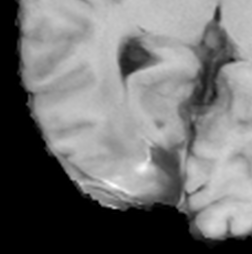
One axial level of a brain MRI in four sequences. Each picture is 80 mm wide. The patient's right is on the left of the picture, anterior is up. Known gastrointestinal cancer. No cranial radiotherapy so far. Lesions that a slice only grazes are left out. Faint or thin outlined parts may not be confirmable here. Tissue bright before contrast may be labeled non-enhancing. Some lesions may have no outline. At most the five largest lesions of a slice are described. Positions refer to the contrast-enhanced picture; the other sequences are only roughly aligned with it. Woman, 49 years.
Unenhanced T1-weighted image.
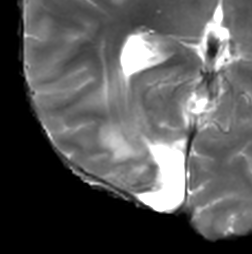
T2-weighted image.
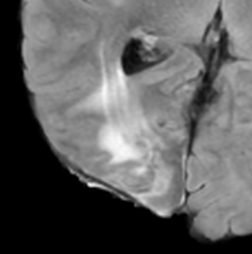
T2 FLAIR image.
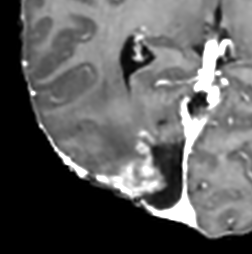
T1-weighted post-gadolinium image.
- Postoperative cavity near the tentorium on the right, 24 × 19 mm. T2/FLAIR-bright signal of 43 × 25 mm, edema or treatment change, borders it.
- Enhancement along the surgical cavity in the right cerebral hemisphere measures 20 × 13 mm. It lies within the bright signal around the cavity.